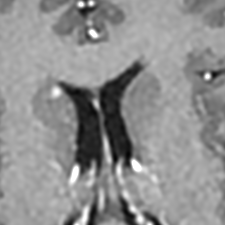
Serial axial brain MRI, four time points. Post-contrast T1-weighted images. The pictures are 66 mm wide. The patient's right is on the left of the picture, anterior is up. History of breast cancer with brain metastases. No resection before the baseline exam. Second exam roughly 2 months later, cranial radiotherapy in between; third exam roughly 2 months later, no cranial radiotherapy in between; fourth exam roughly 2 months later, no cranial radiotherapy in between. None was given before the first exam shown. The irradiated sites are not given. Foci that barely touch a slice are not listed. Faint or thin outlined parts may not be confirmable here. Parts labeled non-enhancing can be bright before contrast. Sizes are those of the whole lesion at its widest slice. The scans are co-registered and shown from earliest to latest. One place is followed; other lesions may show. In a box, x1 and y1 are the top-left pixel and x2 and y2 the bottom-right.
First exam: 5 × 4 mm, 0.03 mL, box x1=49 y1=85 x2=61 y2=100.
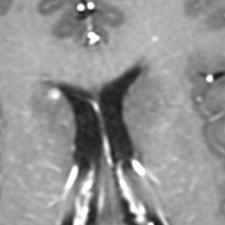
Second exam: 4 mm, 0.03 mL, box x1=49 y1=90 x2=61 y2=102.
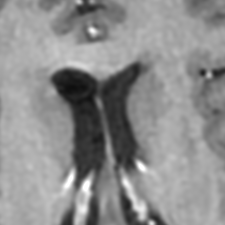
Third exam: 3 mm, 0.007 mL, faint, box x1=49 y1=90 x2=56 y2=95.
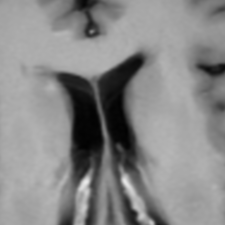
Fourth exam: 3 mm, 0.01 mL, faint, box x1=47 y1=83 x2=54 y2=90.
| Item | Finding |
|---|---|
| Lesion | metastasis in the right cerebral hemisphere |
| Second exam | shows no clear change in size (4 mm, previously 5 mm) |
| Third exam | measures 3 mm against 4 mm before (volume 0.03 to 0.007 mL) |
| Fourth exam | measures 3 mm against 3 mm before (volume 0.007 to 0.01 mL) |